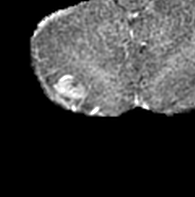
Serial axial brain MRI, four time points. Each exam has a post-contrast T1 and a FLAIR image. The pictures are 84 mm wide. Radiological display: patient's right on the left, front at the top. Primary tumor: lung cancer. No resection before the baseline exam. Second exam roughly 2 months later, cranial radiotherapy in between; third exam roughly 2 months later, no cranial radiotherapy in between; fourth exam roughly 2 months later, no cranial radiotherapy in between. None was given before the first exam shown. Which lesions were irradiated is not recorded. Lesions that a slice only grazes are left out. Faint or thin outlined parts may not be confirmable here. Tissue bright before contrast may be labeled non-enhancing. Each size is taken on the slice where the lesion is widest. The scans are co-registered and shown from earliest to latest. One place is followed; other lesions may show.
First exam: 17 × 14 mm, 1.6 mL.
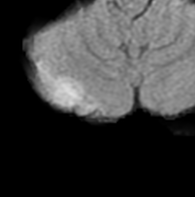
First exam, FLAIR: edema 17 × 10 mm at this level, 9.0 mL in all.
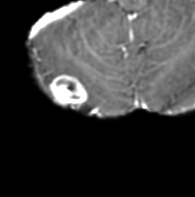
Second exam: 18 × 15 mm, 1.9 mL.
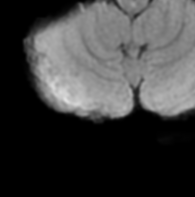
Second exam, FLAIR: edema 9 × 6 mm at this level, 2.3 mL in all.
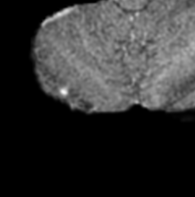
Third exam: 5 × 5 mm, 0.06 mL.
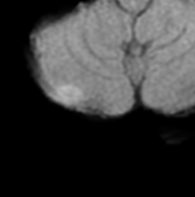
Third exam, FLAIR: edema 11 × 9 mm at this level, 0.94 mL in all.
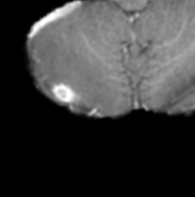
Fourth exam: 15 × 8 mm, 0.64 mL.
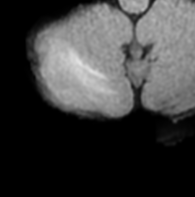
Fourth exam, FLAIR: edema 40 × 23 mm at this level, 8.6 mL in all.
- A metastasis in the right cerebellar hemisphere is followed.
- On the second exam, it measures 18 mm against 17 mm before (volume 1.6 to 1.9 mL).
- On the third exam, it decreased from 18 to 5 mm.
- On the fourth exam, it increased from 5 to 15 mm (volume 0.06 to 0.64 mL).